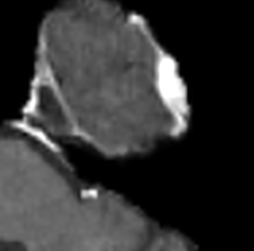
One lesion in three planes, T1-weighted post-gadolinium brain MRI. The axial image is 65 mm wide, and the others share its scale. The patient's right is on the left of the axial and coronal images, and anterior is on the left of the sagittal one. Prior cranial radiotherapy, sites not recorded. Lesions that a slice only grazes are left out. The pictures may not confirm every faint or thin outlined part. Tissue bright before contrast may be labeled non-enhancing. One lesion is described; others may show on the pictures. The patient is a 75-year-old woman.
Axial: 22 mm long and up to 7 mm thick.
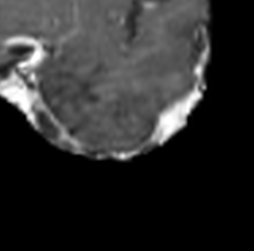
Coronal: 19 mm long and up to 6 mm thick.
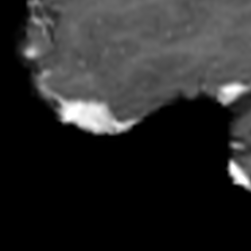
Sagittal: 24 mm long and up to 8 mm thick.
The images show a plaque-like enhancing deposit over the left temporal region. It extends over 22 mm in the axial plane and 13 mm in height; volume 1.1 mL.